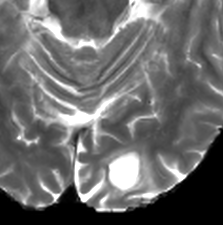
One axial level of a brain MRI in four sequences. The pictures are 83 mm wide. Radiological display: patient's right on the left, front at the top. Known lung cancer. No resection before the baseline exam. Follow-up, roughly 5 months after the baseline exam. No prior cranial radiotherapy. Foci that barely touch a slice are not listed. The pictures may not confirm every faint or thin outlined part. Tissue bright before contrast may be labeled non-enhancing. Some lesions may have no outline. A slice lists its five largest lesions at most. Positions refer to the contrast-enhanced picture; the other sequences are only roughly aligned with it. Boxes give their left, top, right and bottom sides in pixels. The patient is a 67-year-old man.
T2-weighted image.
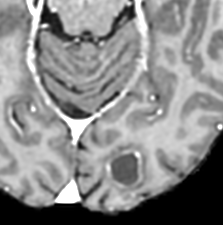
T1-weighted post-gadolinium image.
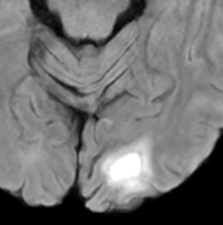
FLAIR image.
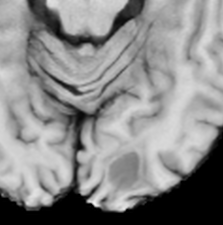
Unenhanced T1-weighted image.
A metastatic lesion in the left occipital lobe measures 16 × 16 mm. Bright T2/FLAIR signal (edema) of 23 × 20 mm surrounds it. In the picture: box left=105, top=150, right=143, bottom=188.